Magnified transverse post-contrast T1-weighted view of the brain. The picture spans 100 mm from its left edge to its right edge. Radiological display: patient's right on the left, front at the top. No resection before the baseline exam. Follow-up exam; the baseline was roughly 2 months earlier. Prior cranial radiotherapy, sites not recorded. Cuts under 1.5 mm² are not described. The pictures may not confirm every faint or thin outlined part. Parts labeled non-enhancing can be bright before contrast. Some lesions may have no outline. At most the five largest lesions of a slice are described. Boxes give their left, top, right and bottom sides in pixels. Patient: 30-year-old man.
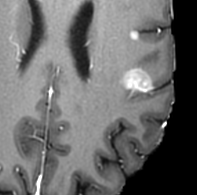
Findings: In the right parietal lobe there is a lesion, 5 × 5 mm in the part shown. Its enhancement is faint at this level. Position: box left=0, top=160, right=7, bottom=170. A metastasis, 17 × 13 mm, lies in the left frontoparietal region. Location in the picture: box left=121, top=67, right=153, bottom=94. An enhancing metastasis in the left frontal lobe measures 5 mm. Location in the picture: box left=130, top=31, right=139, bottom=40.
Impression: Multiple brain metastases.